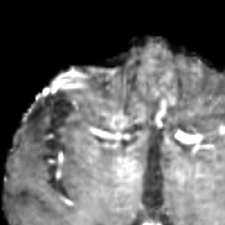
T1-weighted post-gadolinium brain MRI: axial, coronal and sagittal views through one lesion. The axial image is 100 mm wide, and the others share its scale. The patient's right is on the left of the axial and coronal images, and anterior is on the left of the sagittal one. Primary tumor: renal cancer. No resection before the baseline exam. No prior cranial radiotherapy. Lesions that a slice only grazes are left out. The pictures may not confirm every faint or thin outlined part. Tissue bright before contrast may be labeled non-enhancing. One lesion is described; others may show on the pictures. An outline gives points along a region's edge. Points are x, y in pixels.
Axial: 10 × 9 mm, outline 117,113 126,115 130,126 121,134 112,131 107,124 110,116.
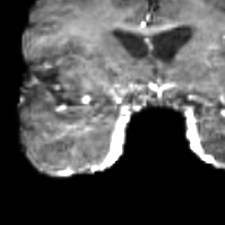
Coronal: 11 × 8 mm, outline 112,85 126,85 131,87 125,95 124,101 112,100 111,95 107,92.
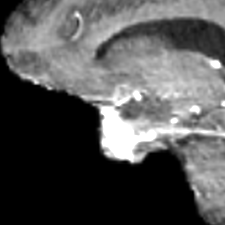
Sagittal: 11 × 8 mm, outline 115,85 130,85 134,91 131,94 131,100 120,101 118,98 111,98.
The images show an enhancing nodule in the right cerebral hemisphere. It measures 10 × 9 mm in the axial plane and 7 mm in total height, with a volume of 0.30 mL.